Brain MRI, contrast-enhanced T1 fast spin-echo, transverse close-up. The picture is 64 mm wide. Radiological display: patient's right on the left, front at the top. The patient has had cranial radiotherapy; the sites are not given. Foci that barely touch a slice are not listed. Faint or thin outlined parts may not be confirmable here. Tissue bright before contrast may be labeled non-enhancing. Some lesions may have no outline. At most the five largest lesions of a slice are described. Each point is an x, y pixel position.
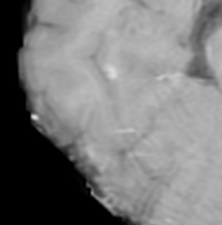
A faint lesion, 6 × 4 mm, lies in the right temporal lobe. Location in the picture: (107, 65).